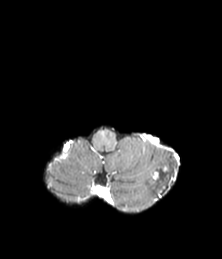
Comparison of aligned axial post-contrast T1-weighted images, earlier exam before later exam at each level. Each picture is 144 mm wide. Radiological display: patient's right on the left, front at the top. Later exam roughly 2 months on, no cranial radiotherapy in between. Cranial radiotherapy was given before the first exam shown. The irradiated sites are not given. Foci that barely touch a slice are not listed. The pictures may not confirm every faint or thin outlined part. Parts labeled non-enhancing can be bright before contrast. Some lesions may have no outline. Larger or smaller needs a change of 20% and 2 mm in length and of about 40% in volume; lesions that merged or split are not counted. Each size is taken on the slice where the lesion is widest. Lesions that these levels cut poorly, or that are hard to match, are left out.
Level 1, earlier: enhancement along the surgical cavity in the left cerebellar hemisphere, 17 mm.
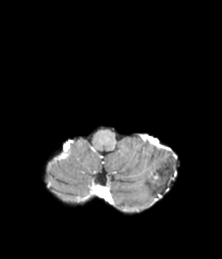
Level 1, later: the enhancing tissue at the cavity margin in the left cerebellar hemisphere has a volume of 0.12 mL, previously 0.54 mL.
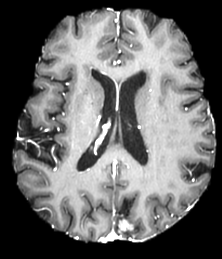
Level 2, earlier: lesion in the left parieto-occipital region, 16 mm.
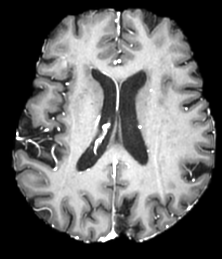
Level 2, later: the lesion in the left parieto-occipital region has a volume of 0.02 mL, previously 0.83 mL.
- Lesions described: two.